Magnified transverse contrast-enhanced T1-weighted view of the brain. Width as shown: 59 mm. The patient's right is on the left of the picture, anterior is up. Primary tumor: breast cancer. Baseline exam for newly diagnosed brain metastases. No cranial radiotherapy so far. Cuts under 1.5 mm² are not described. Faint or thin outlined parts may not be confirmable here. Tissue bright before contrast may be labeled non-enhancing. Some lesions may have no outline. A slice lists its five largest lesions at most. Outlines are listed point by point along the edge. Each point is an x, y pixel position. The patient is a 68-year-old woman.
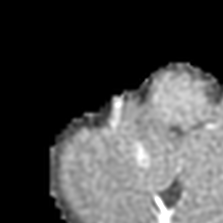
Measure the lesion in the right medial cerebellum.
About 8 × 4 mm.
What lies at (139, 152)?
In the right medial cerebellum there is a metastasis, 8 × 4 mm.